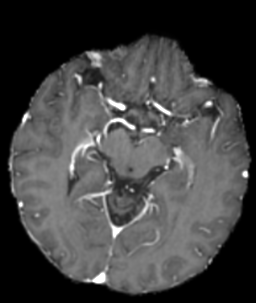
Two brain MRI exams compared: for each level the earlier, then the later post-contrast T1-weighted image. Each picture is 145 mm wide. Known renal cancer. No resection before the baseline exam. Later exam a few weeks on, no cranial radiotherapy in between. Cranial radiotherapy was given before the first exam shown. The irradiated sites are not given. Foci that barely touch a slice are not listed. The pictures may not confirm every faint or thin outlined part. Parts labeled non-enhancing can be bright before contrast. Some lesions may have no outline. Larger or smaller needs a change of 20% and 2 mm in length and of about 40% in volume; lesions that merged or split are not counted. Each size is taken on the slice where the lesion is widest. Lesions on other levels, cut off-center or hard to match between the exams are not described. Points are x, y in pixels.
Level 1, earlier: lesion over the right temporal region, 27 mm, parts at (11, 158) and (11, 150) and (13, 189).
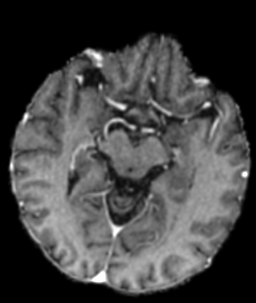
Level 1, later: the lesion over the right temporal region measures 23 mm, previously 27 mm (volume 0.53 to 0.67 mL), parts at (13, 159) and (13, 179).
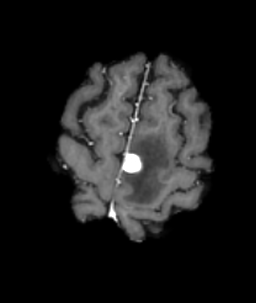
Level 2, earlier: lesion in the left frontal lobe, 14 mm, (132, 164).
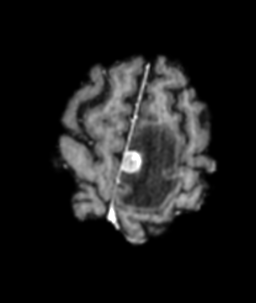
Level 2, later: the lesion in the left frontal lobe measures 15 mm, previously 14 mm (volume 0.86 to 1.1 mL), (134, 159).
Outlined metastases on the whole exam: two earlier, two now. Their volume is 1.8 mL, previously 1.4 mL.